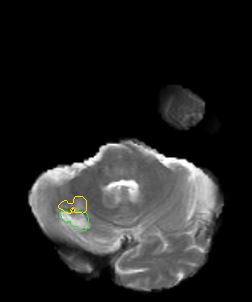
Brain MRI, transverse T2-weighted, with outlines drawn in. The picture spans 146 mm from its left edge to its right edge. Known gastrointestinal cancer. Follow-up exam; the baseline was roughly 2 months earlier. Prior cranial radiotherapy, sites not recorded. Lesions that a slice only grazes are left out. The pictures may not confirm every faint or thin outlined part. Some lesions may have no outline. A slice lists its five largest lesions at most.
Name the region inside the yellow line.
T2-bright signal (edema or treatment change), covering 0.9 cm² of this slice.
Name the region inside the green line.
A resection cavity of 18 × 10 mm lies in the right cerebellar hemisphere.
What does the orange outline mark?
There is outlined tumor tissue in the right cerebellar hemisphere, measuring 3 mm.